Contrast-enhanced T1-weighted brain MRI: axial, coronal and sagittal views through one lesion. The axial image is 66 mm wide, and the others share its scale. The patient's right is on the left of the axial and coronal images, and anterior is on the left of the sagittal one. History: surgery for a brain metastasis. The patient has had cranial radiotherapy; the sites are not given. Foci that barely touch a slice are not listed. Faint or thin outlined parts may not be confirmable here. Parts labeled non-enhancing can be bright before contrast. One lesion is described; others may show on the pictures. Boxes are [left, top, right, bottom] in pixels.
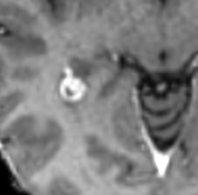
Axial: 10 × 10 mm, box [60, 75, 88, 102].
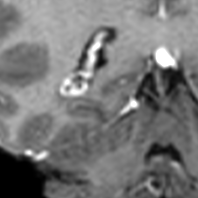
Coronal: 10 × 9 mm, box [60, 73, 89, 96].
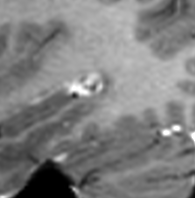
Sagittal: 11 × 9 mm, box [73, 71, 103, 96].
The images show an enhancing lesion in the right cerebral hemisphere. It measures 10 × 10 mm in the axial plane and 8 mm in total height, with a volume of 0.30 mL.